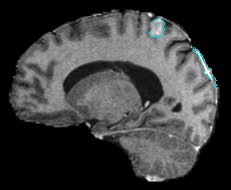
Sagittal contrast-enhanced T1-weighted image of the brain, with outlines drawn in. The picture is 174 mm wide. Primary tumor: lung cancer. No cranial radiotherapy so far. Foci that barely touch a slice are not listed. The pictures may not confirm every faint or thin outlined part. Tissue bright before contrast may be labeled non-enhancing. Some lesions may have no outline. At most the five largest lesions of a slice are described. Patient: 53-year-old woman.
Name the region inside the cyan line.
In the right parietal lobe there is a metastasis, 14 × 11 mm. There is a plaque-like enhancing deposit over the right parieto-occipital region, measuring 33 mm long and up to 5 mm thick.